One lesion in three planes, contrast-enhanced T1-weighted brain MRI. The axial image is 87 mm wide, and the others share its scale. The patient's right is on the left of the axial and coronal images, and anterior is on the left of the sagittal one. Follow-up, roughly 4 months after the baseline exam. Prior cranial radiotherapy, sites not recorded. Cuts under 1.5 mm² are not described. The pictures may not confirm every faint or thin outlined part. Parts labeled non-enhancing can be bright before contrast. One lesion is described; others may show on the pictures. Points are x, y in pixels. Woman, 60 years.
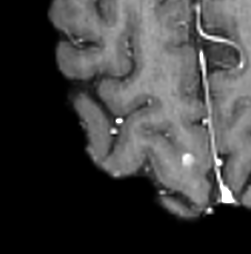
Axial: 6 × 5 mm, (187, 159).
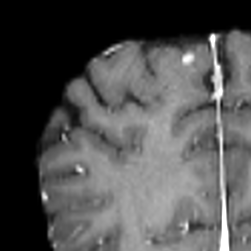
Coronal: 7 × 4 mm, (188, 57).
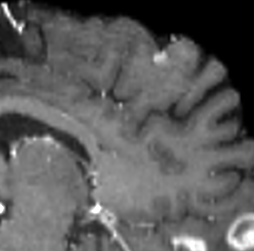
Sagittal: 8 × 6 mm, (160, 58).
There is an enhancing nodule in the right frontoparietal region. Overall size: 6 × 5 mm axially, 6 mm craniocaudally; volume 0.09 mL.